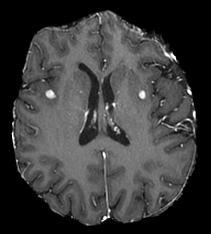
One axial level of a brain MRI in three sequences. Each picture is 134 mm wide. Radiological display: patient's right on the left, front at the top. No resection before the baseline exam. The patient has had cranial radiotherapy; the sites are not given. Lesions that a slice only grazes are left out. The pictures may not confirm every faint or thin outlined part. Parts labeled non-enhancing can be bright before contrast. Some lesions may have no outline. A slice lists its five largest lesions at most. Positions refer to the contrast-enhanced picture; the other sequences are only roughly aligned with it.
Post-contrast T1-weighted image.
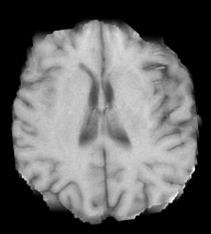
Unenhanced T1-weighted image.
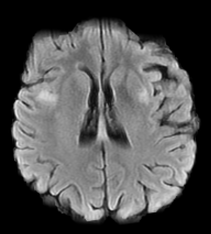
FLAIR image.
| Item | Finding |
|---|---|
| Lesions on this slice | 2 |
| Lesion 1 | enhancing metastasis in the right fronto-insular region, 8 × 7 mm, edema 12 × 8 mm |
| Lesion 2 | enhancing metastasis in the left deep gray matter, 7 × 5 mm, edema 10 × 7 mm |